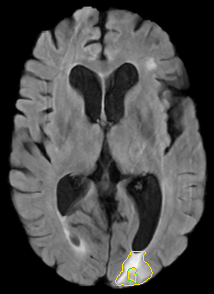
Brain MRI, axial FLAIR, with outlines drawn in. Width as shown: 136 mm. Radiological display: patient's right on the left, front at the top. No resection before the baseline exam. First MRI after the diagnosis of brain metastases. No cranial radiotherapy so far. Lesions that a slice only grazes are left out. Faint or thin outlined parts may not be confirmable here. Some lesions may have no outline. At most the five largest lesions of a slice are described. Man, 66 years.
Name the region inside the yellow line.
Edema, covering 2.8 cm² of this slice.
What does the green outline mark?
A metastasis in the left occipital lobe measures 10 × 8 mm.